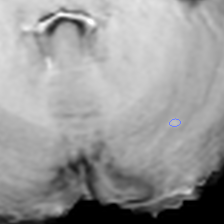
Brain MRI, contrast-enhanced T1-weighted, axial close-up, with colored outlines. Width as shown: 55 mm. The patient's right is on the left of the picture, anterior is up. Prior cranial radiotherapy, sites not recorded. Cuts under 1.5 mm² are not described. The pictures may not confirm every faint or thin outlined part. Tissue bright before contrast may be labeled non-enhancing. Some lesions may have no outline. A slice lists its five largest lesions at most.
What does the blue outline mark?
A poorly enhancing lesion in the left cerebellar hemisphere measures 3 mm.